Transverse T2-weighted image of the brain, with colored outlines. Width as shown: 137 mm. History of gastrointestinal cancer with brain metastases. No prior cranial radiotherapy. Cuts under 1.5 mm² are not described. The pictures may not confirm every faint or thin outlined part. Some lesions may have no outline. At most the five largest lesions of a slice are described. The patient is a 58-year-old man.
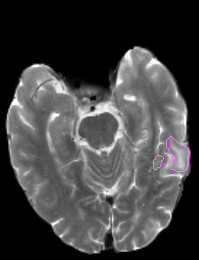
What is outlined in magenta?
T2-bright signal (edema or treatment change), covering 2.7 cm² of this slice.